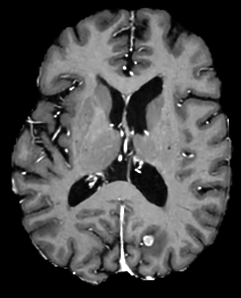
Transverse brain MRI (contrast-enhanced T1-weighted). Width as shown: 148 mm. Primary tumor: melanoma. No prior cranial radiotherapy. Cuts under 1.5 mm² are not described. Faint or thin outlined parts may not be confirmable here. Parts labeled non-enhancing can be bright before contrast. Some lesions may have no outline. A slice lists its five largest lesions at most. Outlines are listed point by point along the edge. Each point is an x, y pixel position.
Findings: An enhancing nodule in the left parieto-occipital region measures 8 × 8 mm. Location in the picture: outline 147,234 154,236 154,243 152,246 146,246 142,241 142,237.
Impression: Enhancing metastasis in the left parieto-occipital region.